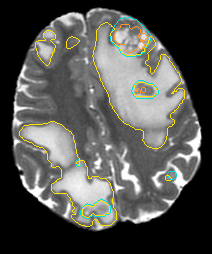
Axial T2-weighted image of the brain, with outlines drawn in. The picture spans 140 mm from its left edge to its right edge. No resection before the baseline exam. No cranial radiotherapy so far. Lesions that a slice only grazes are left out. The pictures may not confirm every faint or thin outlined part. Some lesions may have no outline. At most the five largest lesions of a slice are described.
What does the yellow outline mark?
T2-bright signal (edema), covering 42.3 cm² of this slice.
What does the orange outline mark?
The non-enhancing core, 21 × 18 mm.
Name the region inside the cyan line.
A lesion, 4 mm, lies in the right frontoparietal region. A metastasis, 20 × 11 mm, lies in the right parieto-occipital region. In the left frontal lobe there is a lesion, 27 × 25 mm. A lesion, 17 × 12 mm, lies in the left frontal lobe. A metastasis, 6 × 5 mm, lies in the left parietal lobe.